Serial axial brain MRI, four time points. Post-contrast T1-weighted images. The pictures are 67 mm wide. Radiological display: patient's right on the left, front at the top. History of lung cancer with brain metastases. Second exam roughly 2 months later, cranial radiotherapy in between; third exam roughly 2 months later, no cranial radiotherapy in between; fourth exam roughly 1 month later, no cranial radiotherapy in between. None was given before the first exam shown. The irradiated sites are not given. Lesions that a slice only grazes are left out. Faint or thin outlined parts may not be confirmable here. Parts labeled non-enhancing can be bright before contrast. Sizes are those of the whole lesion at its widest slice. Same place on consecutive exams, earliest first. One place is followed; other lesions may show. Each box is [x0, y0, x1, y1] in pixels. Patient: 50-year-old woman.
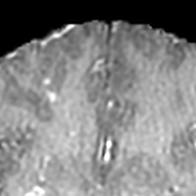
First exam: 4 mm, 0.02 mL, box [43, 76, 51, 86].
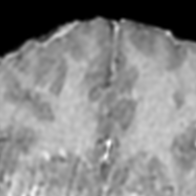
Second exam: no lesion outlined at this place.
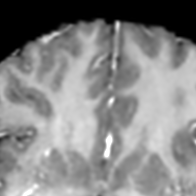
Third exam: no lesion outlined at this place.
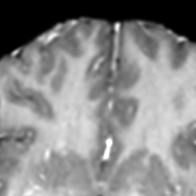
Fourth exam: no lesion outlined at this place.
{"lesion": "metastasis in the right frontal lobe", "second exam": "is no longer outlined (previously 4 mm)", "third exam": "still has no outline", "fourth exam": "still has no outline"}